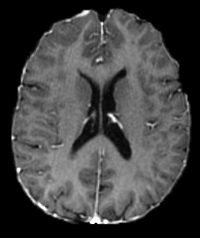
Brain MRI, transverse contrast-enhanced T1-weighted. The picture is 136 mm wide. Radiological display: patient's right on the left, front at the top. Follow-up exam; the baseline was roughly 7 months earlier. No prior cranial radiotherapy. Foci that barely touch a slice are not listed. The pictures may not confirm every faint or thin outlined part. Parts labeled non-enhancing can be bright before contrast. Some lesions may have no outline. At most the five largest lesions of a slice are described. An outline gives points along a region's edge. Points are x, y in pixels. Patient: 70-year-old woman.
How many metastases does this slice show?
One: 12 mm long and up to 3 mm thick over the right frontal region.
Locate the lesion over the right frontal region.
Outline 84,10 89,10 90,12 88,14 82,17 80,17 76,19 73,18 75,15 79,14.